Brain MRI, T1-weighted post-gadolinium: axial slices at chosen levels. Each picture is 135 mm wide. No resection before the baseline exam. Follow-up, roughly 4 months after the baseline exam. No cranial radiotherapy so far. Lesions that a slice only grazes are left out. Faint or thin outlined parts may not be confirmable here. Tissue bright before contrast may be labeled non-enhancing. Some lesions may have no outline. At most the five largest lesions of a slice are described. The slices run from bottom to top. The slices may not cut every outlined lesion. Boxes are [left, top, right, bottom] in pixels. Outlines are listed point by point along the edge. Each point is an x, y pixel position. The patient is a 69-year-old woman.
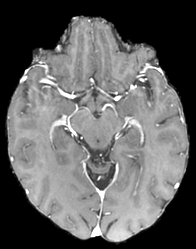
Slice 1: No metastasis is outlined at this level.
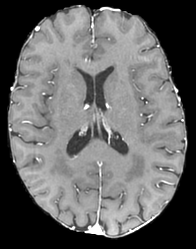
Slice 2: No metastasis recorded here.
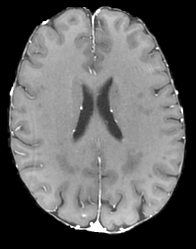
Slice 3: Enhancing metastasis in the right parieto-occipital region, 4 mm, box [82, 214, 87, 217].
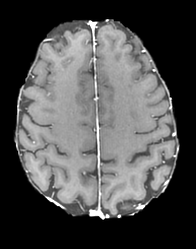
Slice 4: No lesion marked on this slice.
One metastasis of 4 mm (0.02 mL) lies in the right parieto-occipital region.